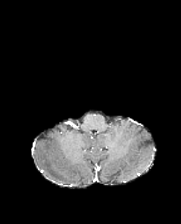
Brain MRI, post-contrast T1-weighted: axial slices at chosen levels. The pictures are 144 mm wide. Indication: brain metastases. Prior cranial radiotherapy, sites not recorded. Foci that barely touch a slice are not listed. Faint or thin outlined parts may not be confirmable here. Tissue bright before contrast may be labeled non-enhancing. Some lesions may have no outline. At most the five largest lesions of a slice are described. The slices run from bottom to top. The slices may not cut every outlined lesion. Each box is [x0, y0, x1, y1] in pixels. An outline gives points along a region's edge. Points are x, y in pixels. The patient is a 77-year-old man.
Slice 1: No metastasis is outlined at this level.
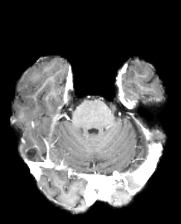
Slice 2: Enhancing tissue at the cavity margin in the right temporal lobe, 12 × 6 mm in two parts, parts at (26, 149) and (38, 148); surgical cavity in the right temporal lobe, 11 × 8 mm; (31, 153).
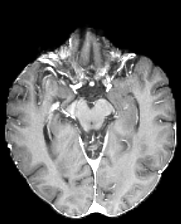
Slice 3: No lesion marked on this slice.
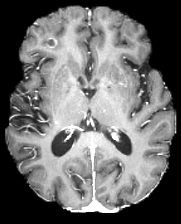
Slice 4: Centrally non-enhancing metastasis in the right frontal lobe, 10 × 10 mm, (51, 41).
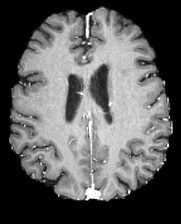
Slice 5: No metastasis recorded here.
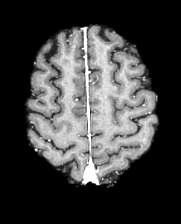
Slice 6: No metastasis recorded here.
Findings: A single metastasis is outlined in the right frontal lobe: 10 × 10 mm, 0.43 mL. Surgical cavity in the right temporal lobe, 11 × 8 mm, with 0.15 mL of enhancing tissue at its margin.